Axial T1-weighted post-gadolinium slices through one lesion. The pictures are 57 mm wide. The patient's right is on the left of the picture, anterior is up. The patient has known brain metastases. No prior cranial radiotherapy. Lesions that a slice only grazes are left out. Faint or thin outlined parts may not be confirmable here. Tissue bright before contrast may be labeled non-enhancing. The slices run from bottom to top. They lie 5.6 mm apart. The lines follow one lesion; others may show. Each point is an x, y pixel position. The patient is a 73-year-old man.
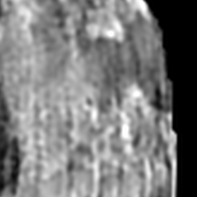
Slice 1: the lesion has no outline here.
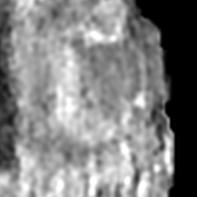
Slice 2: 32 × 12 mm in two parts, parts at (62, 117) and (94, 35).
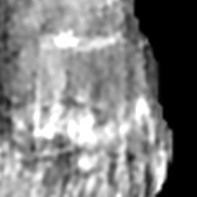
Slice 3: 37 × 36 mm in four parts, largest parts at (50, 120) and (63, 41) and (141, 111).
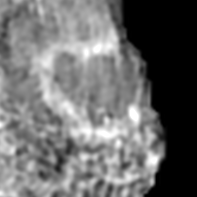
Slice 4: 40 mm long and up to 9 mm thick, (121, 136).
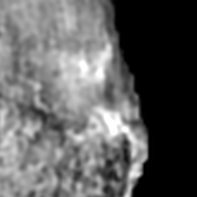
Slice 5: 34 mm long and up to 12 mm thick, (80, 76).
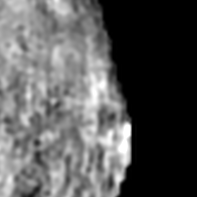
Slice 6: 23 mm long and up to 8 mm thick, (102, 92).
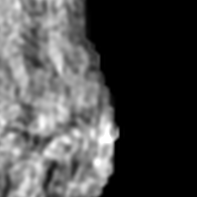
Slice 7: the lesion has no outline here.
Findings: The images show enhancement along the surgical cavity in the left frontal lobe. It extends over 40 mm in the axial plane and 28 mm in height; volume 6.6 mL.